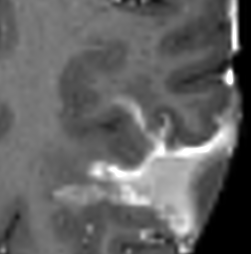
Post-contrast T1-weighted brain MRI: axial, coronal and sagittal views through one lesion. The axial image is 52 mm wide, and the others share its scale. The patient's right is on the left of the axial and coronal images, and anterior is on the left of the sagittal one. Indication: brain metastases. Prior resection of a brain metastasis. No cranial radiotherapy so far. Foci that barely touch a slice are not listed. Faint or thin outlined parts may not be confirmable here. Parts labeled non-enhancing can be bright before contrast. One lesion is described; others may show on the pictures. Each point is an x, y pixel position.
Axial: 34 mm long and up to 5 mm thick, (119, 176).
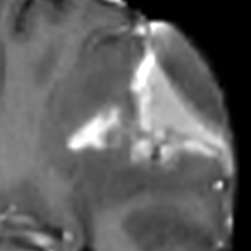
Coronal: 31 mm from end to end in two parts, parts at (106, 129) and (169, 160).
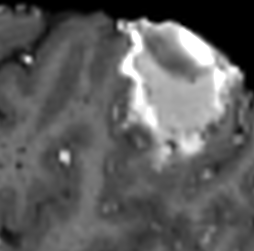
Sagittal: 32 mm from end to end in two parts, parts at (133, 65) and (189, 41).
{"lesion": "enhancement along the surgical cavity over the left parietal region", "size": "34 mm in the axial plane and 32 mm in height, 1.7 mL"}